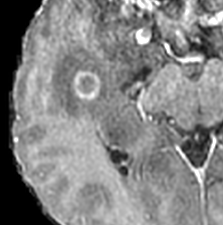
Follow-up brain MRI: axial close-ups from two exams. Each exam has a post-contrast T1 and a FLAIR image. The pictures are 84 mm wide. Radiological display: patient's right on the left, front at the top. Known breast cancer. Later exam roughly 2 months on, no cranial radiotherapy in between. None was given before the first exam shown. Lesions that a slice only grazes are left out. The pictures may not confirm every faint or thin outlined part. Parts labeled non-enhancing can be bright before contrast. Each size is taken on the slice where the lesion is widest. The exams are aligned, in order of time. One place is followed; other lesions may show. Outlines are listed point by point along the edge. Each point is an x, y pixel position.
First exam: 12 × 11 mm, 0.66 mL, outline (80, 70) (96, 72) (102, 80) (100, 92) (94, 100) (78, 98) (72, 88) (72, 80).
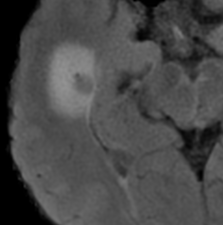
First exam, FLAIR: edema 29 × 21 mm at this level, 5.1 mL in all.
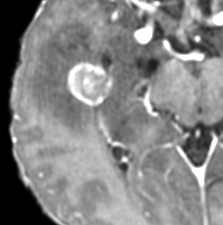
Second exam: 19 × 17 mm, 2.5 mL, outline (81, 63) (100, 64) (111, 74) (114, 88) (98, 108) (82, 104) (68, 90) (68, 75).
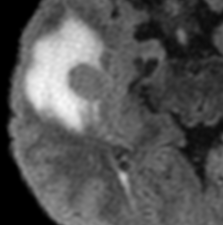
Second exam, FLAIR: edema 45 × 30 mm at this level, 23 mL in all.
The images follow a lesion in the right cerebral hemisphere. On the second exam, it is larger: 19 mm, previously 12 mm (volume 0.66 to 2.5 mL). Over the same time the edema increased from 5.1 to 23 mL.